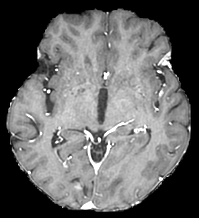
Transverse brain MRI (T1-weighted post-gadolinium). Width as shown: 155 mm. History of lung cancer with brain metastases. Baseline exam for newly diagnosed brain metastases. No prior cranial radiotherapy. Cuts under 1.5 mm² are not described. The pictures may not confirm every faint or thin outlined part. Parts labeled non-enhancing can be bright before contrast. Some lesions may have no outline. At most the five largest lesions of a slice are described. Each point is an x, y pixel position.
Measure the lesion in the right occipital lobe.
About 7 × 5 mm.
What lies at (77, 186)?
A metastasis, 7 × 5 mm, lies in the right occipital lobe.
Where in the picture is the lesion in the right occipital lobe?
(77, 186).